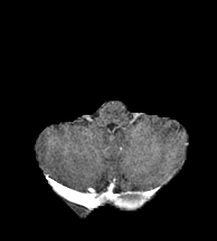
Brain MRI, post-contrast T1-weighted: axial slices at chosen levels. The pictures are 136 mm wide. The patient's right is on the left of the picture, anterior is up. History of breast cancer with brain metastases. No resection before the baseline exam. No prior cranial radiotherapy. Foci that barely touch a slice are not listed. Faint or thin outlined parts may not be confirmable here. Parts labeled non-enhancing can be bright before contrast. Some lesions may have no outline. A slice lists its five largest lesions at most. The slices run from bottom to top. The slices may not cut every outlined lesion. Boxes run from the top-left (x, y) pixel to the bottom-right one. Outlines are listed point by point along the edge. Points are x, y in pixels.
Slice 1: No metastasis is outlined at this level.
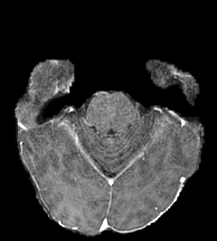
Slice 2: Thin, surface-based enhancing metastasis over the left cerebral hemisphere, 55 mm from end to end in five parts.
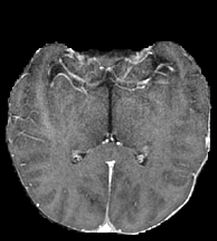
Slice 3: Faint lesion in the right temporal region, 2 mm, box (9, 114) to (11, 116); plaque-like enhancing deposit over the right frontotemporal region, 30 mm from end to end in three parts; sheet-like enhancing lesion over the paramedian frontal region, 18 × 12 mm, outline 110,51 114,54 117,52 120,58 112,66 112,70 92,60 96,53 104,54; plaque-like enhancing deposit over the left cerebral hemisphere, 100 mm from end to end in five parts.
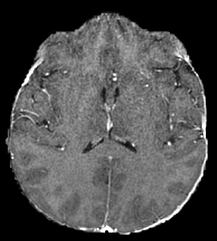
Slice 4: Thin, surface-based enhancing metastasis over the right frontotemporal region, 50 mm long and up to 5 mm thick; thin, surface-based enhancing metastasis over the right parieto-occipital region, 25 mm long and up to 3 mm thick, outline 32,202 44,212 52,216 55,218 56,220 60,222 62,222 64,225 61,225 58,223 54,223 51,219 47,219 47,218 41,213 37,212 36,209 31,204; plaque-like enhancing deposit over the left cerebral hemisphere, 101 mm from end to end in four parts.
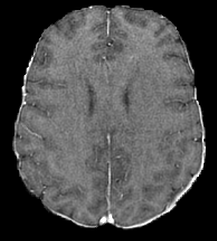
Slice 5: Plaque-like enhancing deposit over the right frontotemporal region, 77 mm from end to end in two parts; sheet-like enhancing lesion over the right parieto-occipital region, 34 mm long and up to 3 mm thick; plaque-like enhancing deposit over the left cerebral hemisphere, 124 mm from end to end in two parts.
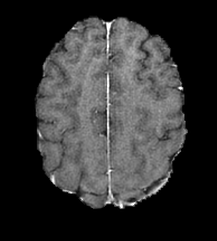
Slice 6: Plaque-like enhancing deposit over the right frontotemporal region, 2 mm; thin, surface-based enhancing metastasis over the left cerebral hemisphere, 25 mm from end to end in two parts.
Findings: Number of metastases: five; total tumor volume 18 mL. The largest by volume lies over the left cerebral hemisphere and measures 124 × 40 mm.
Impression: Multiple brain metastases.